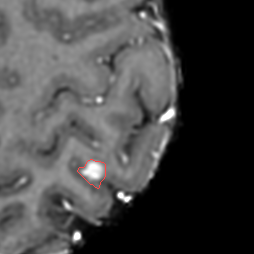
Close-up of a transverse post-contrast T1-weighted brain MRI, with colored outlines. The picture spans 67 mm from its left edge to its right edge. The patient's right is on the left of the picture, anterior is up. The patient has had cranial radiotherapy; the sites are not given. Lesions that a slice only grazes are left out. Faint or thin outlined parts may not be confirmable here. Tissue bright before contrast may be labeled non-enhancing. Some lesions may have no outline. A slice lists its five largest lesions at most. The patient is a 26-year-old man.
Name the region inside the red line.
An enhancing lesion in the left parietal lobe measures 8 × 7 mm.